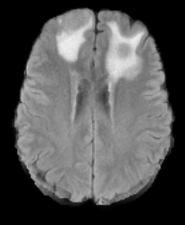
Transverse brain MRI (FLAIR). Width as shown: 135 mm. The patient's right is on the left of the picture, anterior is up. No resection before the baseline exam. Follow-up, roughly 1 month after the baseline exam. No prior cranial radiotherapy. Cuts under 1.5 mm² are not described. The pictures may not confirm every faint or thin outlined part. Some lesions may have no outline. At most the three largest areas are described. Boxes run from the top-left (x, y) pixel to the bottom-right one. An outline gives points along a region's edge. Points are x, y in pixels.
Findings: Bright signal of 45 × 29 mm, in keeping with edema, lies around a 14 × 14 mm lesion in the left frontal lobe. Extent of the bright signal: box (106, 21) to (143, 83). Bright signal of 40 × 21 mm, in keeping with edema, lies around a 21 × 18 mm lesion in the right frontal lobe. Extent of the bright signal: outline 86,11 89,11 92,14 93,18 92,28 87,31 85,34 86,41 83,43 82,47 79,49 79,54 76,61 74,62 65,61 59,55 58,43 56,41 56,35 61,30 62,27 70,34 76,34 78,31 80,31 82,28 84,28 88,23 88,16 86,14. A further patch of bright signal, 5 × 3 mm, borders the same lesion. Extent of the bright signal: box (58, 17) to (62, 24).
Impression: Perilesional edema.